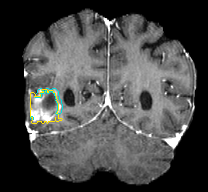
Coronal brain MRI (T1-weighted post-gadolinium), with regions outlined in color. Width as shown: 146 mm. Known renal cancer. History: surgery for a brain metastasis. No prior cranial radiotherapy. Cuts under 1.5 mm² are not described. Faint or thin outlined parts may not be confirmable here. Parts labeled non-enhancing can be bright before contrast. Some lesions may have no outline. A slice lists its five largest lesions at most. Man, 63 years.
Cyan: tumor; yellow: surgical cavity.
Postoperative cavity in the right cerebral hemisphere, 28 × 26 mm. In the right cerebral hemisphere there is enhancement along the surgical cavity, 27 × 22 mm in three parts.